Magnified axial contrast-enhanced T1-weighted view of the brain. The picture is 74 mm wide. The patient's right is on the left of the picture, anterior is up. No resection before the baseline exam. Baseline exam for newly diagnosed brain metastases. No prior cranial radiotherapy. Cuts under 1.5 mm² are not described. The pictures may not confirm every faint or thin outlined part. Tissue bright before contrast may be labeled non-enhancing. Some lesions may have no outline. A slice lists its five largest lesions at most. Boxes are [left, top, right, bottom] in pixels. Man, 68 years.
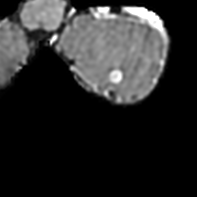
An enhancing metastasis, 7 × 6 mm, lies in the left cerebellar hemisphere. In the picture: box [108, 69, 123, 86].